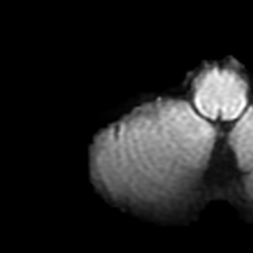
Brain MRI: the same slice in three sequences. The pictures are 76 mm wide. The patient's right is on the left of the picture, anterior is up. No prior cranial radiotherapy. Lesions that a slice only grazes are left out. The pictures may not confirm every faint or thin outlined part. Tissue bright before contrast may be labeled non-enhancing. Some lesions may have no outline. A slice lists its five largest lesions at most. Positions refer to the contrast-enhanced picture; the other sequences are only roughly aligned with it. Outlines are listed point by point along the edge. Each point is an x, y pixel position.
T2 FLAIR image.
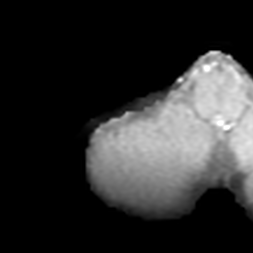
Unenhanced T1-weighted image.
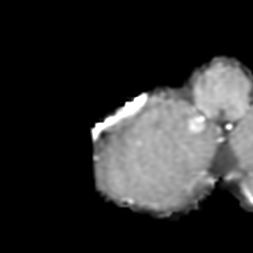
Contrast-enhanced T1-weighted image.
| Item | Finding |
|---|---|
| Lesion 1 | enhancing nodule in the right posterior fossa, 7 × 6 mm; outline 194,116 205,117 205,129 199,135 192,135 188,131 188,120 |